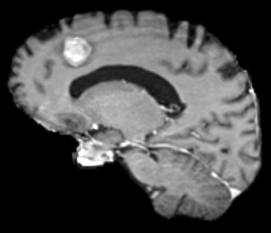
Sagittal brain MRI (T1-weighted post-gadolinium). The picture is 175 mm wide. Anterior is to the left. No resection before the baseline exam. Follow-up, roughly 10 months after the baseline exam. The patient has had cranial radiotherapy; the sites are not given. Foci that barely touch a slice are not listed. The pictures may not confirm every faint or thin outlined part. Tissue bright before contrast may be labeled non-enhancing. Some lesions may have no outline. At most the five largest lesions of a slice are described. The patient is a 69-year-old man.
Findings: A lesion, 21 × 18 mm, lies in the left frontal lobe. It has a part labeled non-enhancing.
Impression: Metastatic lesion in the left frontal lobe.